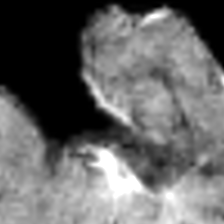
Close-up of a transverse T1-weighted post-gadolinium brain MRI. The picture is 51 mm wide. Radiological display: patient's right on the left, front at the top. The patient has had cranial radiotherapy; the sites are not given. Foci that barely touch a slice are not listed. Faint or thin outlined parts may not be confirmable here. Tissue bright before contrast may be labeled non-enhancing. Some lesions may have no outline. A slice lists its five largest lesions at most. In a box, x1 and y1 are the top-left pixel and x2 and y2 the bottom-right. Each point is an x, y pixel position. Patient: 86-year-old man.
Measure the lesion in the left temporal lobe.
About 4 mm.
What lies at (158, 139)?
In the left temporal lobe there is a metastasis, 4 mm.
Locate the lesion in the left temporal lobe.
Box x1=151 y1=129 x2=163 y2=145.